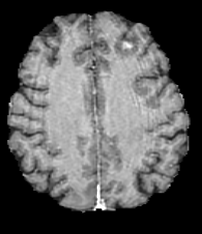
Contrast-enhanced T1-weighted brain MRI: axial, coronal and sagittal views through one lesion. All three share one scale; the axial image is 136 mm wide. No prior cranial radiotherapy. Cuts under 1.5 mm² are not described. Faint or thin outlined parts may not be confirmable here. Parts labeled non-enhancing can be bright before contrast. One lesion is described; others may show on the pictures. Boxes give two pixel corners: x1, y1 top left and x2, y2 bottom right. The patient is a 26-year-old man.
Axial: 9 × 7 mm, box x1=121 y1=41 x2=133 y2=50.
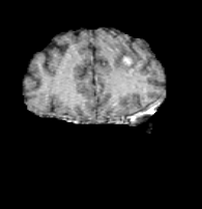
Coronal: 9 × 7 mm, box x1=121 y1=56 x2=133 y2=66.
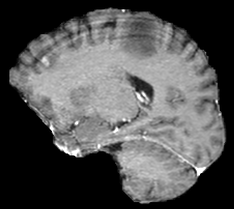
Sagittal: 8 × 6 mm, box x1=40 y1=56 x2=50 y2=66.
- There is an enhancing metastasis in the left frontal lobe.
- Overall size: 9 × 7 mm axially, 7 mm craniocaudally; volume 0.17 mL.